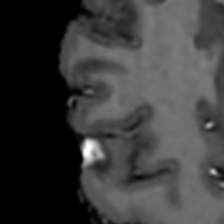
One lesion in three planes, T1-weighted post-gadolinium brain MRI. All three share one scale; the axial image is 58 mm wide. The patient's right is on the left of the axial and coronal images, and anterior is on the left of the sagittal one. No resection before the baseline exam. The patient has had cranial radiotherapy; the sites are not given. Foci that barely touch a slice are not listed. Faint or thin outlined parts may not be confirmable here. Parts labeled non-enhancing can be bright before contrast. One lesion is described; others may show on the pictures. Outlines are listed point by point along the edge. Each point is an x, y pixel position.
Axial: 8 × 7 mm, outline 86,137 97,139 108,155 88,167 83,165 84,159 80,152.
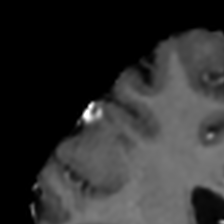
Coronal: 7 × 6 mm, outline 91,102 99,102 104,107 104,120 86,123 79,119.
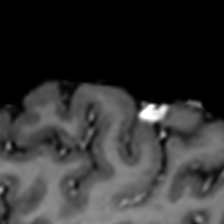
Sagittal: 8 × 5 mm, outline 149,104 158,107 165,104 168,107 166,118 153,123 141,121 138,115.
There is an enhancing nodule at the surface of the right frontal lobe. It measures 8 × 7 mm in the axial plane and 7 mm in total height, with a volume of 0.13 mL.